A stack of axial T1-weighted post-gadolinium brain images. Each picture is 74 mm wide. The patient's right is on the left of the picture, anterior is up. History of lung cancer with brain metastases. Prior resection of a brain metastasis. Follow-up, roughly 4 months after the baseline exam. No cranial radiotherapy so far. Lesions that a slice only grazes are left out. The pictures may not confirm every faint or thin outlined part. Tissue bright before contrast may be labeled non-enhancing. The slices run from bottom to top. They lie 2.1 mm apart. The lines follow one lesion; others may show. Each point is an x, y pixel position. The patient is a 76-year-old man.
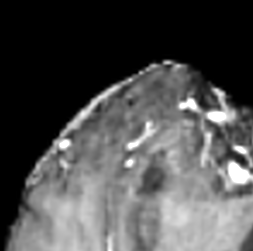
Slice 1: the lesion has no outline here.
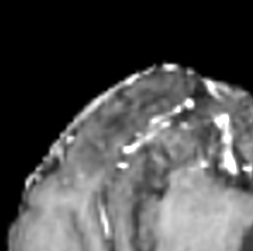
Slice 2: 3 mm, faint, (159, 159).
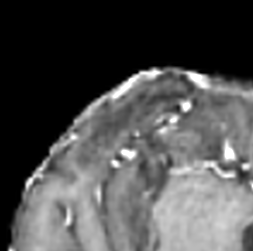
Slice 3: 10 × 5 mm in two parts, faint, parts at (141, 143) and (162, 156).
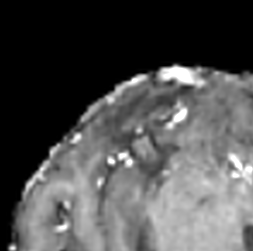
Slice 4: 8 × 7 mm, faint, (142, 146).
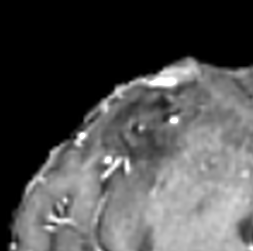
Slice 5: 5 × 3 mm, faint, (132, 139).
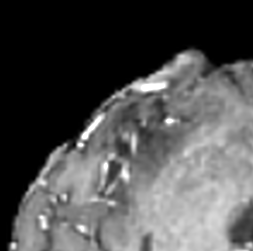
Slice 6: 3 mm, (125, 135).
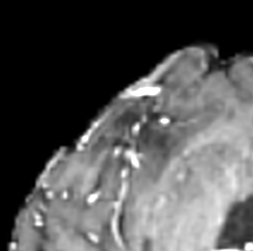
Slice 7: 2 mm, faint, (126, 134).
- There is enhancing tissue at the cavity margin in the right cerebral hemisphere.
- It extends over 10 mm in the axial plane and 12 mm in height; volume 0.14 mL.